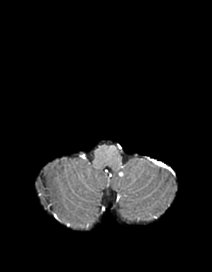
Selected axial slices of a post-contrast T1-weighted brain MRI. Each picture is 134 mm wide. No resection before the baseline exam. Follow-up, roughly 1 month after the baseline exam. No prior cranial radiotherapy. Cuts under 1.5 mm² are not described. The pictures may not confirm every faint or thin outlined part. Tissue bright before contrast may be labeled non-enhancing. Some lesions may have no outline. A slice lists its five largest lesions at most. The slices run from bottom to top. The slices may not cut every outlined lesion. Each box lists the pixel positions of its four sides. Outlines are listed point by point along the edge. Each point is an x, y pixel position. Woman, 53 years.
Slice 1: Enhancing metastasis in the left posterior fossa, 4 mm, box left=118, top=171, right=124, bottom=177.
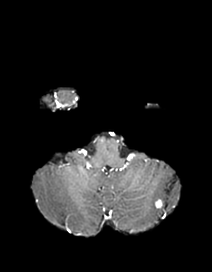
Slice 2: Enhancing lesion in the left cerebellar hemisphere, 7 × 7 mm, outline (159, 198) (163, 202) (162, 208) (155, 208) (154, 206) (154, 201).
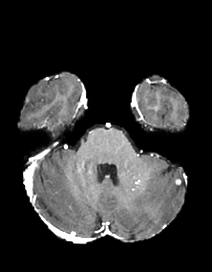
Slice 3: Metastasis in the left cerebellar hemisphere, 5 × 5 mm, outline (178, 178) (182, 181) (181, 185) (175, 185) (175, 179).
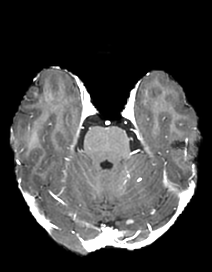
Slice 4: Metastasis in the left cerebellar hemisphere, 6 × 5 mm, outline (128, 217) (135, 220) (131, 226) (124, 224).
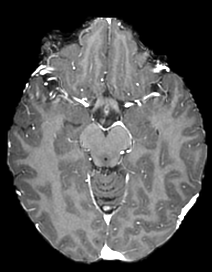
Slice 5: Metastasis in the posterior fossa, near the midline, 5 × 3 mm, outline (103, 206) (110, 206) (111, 209) (104, 210).
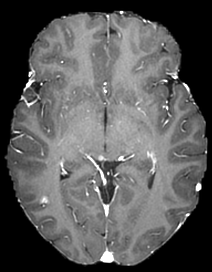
Slice 6: Enhancing nodule in the right temporo-occipital region, 8 × 7 mm, outline (42, 195) (47, 195) (48, 196) (48, 198) (50, 201) (49, 204) (47, 203) (46, 204) (39, 205) (40, 197); enhancing nodule in the brainstem, 5 × 5 mm, outline (99, 154) (104, 156) (104, 159) (101, 162) (97, 159).
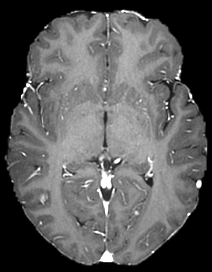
Slice 7: Enhancing nodule in the right temporo-occipital region, 5 mm, box left=41, top=194, right=45, bottom=201; enhancing nodule in the left occipital lobe, 4 mm, box left=134, top=210, right=139, bottom=215.
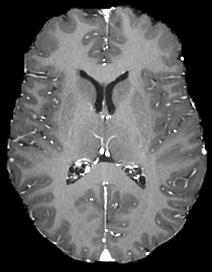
Slice 8: Metastasis in the right temporal lobe, 4 mm, box left=9, top=157, right=14, bottom=162.
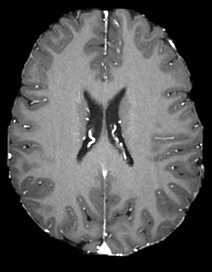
Slice 9: No metastasis recorded here.
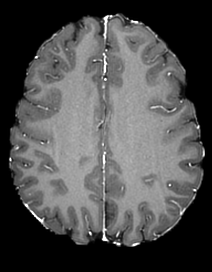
Slice 10: No metastasis recorded here.
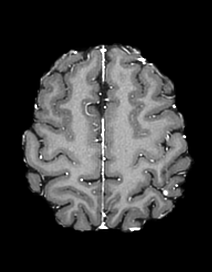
Slice 11: Enhancing lesion in the left parietal lobe, 4 mm, box left=163, top=189, right=168, bottom=195.
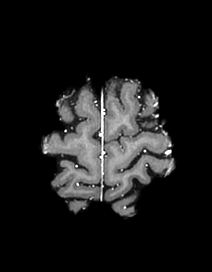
Slice 12: No metastasis is outlined at this level.
Number of metastases: ten; total tumor volume 0.45 mL. The largest by volume, 8 × 7 mm, is in the right temporo-occipital region.